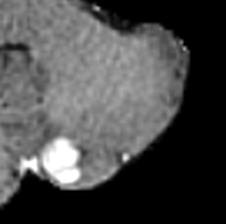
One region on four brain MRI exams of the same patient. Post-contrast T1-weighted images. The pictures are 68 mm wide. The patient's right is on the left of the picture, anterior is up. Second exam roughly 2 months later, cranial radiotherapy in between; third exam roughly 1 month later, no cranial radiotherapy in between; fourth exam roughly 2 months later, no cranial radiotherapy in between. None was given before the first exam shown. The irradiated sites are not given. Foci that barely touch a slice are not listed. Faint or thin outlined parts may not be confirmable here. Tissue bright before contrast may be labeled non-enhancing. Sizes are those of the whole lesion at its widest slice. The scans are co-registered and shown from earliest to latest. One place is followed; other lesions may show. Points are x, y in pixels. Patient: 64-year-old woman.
First exam: 16 × 13 mm, 1.2 mL, (61, 159).
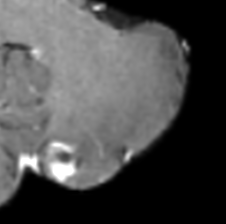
Second exam: 14 × 12 mm, 0.75 mL, (60, 158).
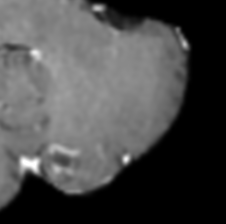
Third exam: 12 × 11 mm, 0.48 mL, (63, 160).
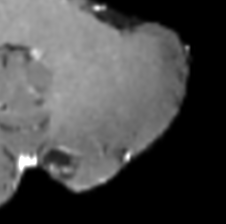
Fourth exam: 11 × 8 mm, 0.12 mL, faint, parts at (54, 168) and (76, 152) and (67, 167).
Findings: The images follow a lesion in the left cerebellar hemisphere. On the second exam, it measures 14 mm, previously 16 mm (volume 1.2 to 0.75 mL). On the third exam, it measures 12 mm against 14 mm before (volume 0.75 to 0.48 mL). On the fourth exam, it is replaced by an outlined resection cavity, with 11 mm of enhancing tissue at its margin.
Impression: Lesion in the left cerebellar hemisphere: replaced by a cavity.